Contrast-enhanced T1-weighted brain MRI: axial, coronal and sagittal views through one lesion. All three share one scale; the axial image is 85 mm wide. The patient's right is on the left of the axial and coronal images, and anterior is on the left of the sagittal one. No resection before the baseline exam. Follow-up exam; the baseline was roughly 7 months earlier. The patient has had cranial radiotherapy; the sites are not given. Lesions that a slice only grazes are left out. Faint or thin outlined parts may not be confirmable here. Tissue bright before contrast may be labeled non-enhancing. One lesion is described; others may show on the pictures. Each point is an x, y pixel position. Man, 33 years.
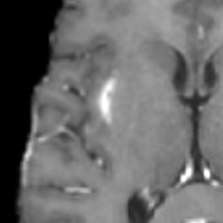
Axial: 22 × 8 mm, (109, 88).
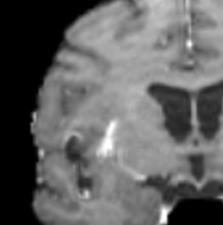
Coronal: 18 × 8 mm, (106, 146).
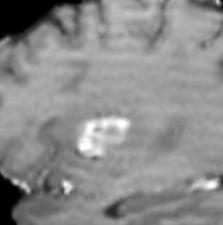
Sagittal: 23 × 15 mm, (93, 135).
The images show an enhancing lesion in the right subinsular region. Overall size: 22 × 8 mm axially, 18 mm craniocaudally; volume 1.2 mL. The part labeled non-enhancing makes up 17% of its volume.